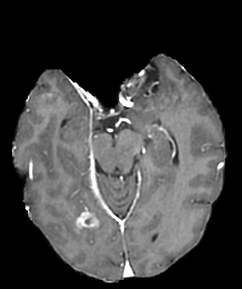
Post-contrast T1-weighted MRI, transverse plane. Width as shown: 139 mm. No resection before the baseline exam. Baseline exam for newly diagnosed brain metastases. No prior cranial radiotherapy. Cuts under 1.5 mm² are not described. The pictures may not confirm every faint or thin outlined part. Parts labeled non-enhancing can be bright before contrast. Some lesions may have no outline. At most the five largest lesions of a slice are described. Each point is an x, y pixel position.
A metastasis in the right temporo-occipital region measures 15 × 12 mm. A small part of it does not enhance. In the picture: (86, 220).